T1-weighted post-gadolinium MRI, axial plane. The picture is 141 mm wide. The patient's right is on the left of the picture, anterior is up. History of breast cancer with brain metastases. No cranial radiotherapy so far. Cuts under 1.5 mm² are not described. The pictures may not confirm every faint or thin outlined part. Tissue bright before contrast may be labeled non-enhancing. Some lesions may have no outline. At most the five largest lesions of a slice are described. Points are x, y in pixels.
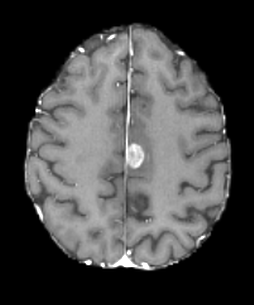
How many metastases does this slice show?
One: 15 × 11 mm in the left cerebral hemisphere.
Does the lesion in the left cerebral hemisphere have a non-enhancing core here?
No non-enhancing core is outlined in it.
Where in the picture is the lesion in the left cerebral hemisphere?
(135, 155).